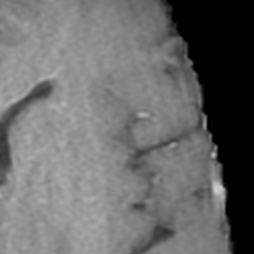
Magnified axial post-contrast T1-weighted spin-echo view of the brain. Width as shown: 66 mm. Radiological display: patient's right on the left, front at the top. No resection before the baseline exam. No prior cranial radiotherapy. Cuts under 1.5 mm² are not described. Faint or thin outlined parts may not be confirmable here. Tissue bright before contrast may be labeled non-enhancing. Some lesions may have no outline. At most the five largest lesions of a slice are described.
{"cavity": "in the left frontal lobe, 6 × 6 mm"}